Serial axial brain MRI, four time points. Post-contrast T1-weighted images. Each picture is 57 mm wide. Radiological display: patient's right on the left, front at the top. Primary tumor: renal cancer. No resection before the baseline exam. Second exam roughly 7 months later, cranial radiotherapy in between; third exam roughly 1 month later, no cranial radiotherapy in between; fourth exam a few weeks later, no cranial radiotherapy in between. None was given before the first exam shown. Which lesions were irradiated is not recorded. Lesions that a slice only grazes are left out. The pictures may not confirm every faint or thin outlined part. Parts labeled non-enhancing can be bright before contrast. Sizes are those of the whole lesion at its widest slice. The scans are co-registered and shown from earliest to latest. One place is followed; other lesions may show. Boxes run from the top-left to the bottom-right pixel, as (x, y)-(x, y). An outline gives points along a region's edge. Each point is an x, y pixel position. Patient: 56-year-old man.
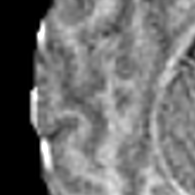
First exam: 32 mm across, 0.80 mL, box (30, 87)-(37, 128).
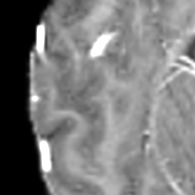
Second exam: 20 mm across, 0.28 mL, outline (32, 53) (33, 55) (33, 92) (39, 97) (35, 105) (37, 110) (33, 113) (32, 119) (30, 118) (30, 54).
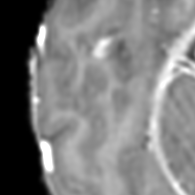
Third exam: 27 mm across, 0.53 mL, box (30, 52)-(40, 123).
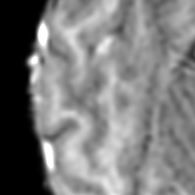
Fourth exam: 23 mm across, 0.67 mL, box (30, 50)-(44, 82).
Target: a sheet-like enhancing lesion over the right temporal region. On the second exam, it decreased from 32 to 20 mm. On the third exam, it increased from 20 to 27 mm (volume 0.28 to 0.53 mL). On the fourth exam, it measures 23 mm against 27 mm before (volume 0.53 to 0.67 mL).